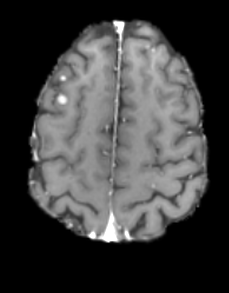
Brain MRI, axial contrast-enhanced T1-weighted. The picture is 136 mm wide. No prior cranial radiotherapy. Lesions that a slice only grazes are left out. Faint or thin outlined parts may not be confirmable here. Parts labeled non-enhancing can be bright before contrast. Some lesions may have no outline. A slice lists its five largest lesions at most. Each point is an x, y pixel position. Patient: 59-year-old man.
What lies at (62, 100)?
A metastasis in the right frontal lobe measures 7 × 6 mm.